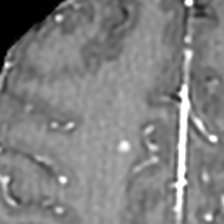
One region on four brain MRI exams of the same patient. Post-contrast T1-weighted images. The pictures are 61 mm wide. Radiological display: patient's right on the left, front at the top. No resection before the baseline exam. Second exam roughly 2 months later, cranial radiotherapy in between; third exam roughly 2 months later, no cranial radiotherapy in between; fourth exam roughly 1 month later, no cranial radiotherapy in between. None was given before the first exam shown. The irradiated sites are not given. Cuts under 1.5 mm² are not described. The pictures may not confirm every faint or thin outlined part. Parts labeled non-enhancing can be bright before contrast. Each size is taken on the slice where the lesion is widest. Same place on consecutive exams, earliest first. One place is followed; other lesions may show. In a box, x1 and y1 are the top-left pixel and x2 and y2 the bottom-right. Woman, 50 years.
First exam: 4 mm, 0.03 mL, box x1=117 y1=138 x2=131 y2=151.
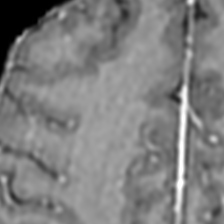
Second exam: no lesion outlined at this place.
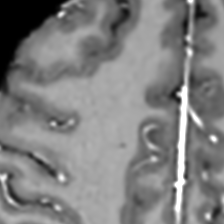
Third exam: no lesion outlined at this place.
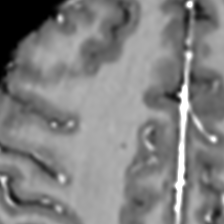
Fourth exam: no lesion outlined at this place.
Findings: A metastasis in the right frontal lobe is followed. On the second exam, it is no longer outlined (previously 4 mm). On the third exam, it still has no outline. On the fourth exam, it still has no outline.
Impression: Lesion in the right frontal lobe: no longer outlined.